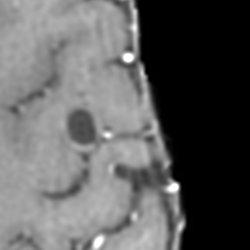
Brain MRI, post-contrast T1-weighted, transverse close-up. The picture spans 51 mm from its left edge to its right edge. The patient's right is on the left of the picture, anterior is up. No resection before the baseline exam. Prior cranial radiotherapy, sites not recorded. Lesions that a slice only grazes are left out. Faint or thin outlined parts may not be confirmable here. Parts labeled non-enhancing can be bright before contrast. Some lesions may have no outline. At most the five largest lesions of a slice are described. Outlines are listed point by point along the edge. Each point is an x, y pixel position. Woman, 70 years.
{"lesion 1": "largely non-enhancing lesion in the left frontal lobe, 10 × 8 mm; outline (73, 105) (88, 110) (104, 129) (91, 152) (70, 148) (67, 135) (60, 128) (66, 112)"}